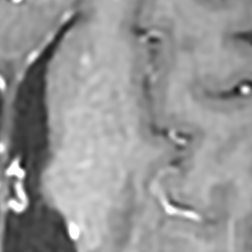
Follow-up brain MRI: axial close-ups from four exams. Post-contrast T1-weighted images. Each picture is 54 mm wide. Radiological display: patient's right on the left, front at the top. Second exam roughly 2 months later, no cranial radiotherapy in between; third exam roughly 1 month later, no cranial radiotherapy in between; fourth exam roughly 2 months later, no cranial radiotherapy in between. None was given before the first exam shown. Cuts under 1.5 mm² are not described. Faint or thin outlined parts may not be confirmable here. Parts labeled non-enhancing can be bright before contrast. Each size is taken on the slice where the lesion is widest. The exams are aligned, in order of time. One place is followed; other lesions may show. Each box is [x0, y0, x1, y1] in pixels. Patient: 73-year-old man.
First exam: 4 mm, 0.01 mL, faint, box [81, 56, 94, 71].
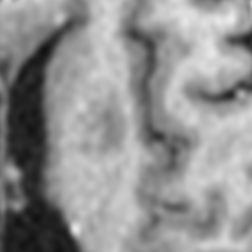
Second exam: no lesion outlined at this place.
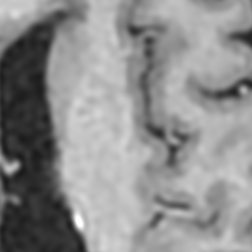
Third exam: no lesion outlined at this place.
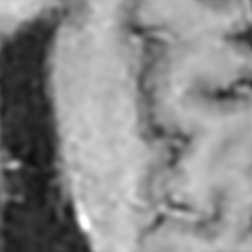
Fourth exam: no lesion outlined at this place.
Findings: The images follow a lesion in the left deep gray matter. On the second exam, it has no outline now; it measured 4 mm. On the third exam, it still has no outline. On the fourth exam, it still has no outline.
Impression: Lesion in the left deep gray matter: no longer outlined.